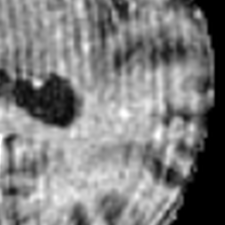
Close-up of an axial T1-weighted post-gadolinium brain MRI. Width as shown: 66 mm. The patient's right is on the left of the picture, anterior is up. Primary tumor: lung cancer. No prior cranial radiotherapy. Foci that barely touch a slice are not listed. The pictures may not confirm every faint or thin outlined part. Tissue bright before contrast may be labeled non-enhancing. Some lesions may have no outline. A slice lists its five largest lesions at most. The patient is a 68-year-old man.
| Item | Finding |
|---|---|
| Lesion 1 | enhancing lesion in the left parietal lobe, 4 mm |